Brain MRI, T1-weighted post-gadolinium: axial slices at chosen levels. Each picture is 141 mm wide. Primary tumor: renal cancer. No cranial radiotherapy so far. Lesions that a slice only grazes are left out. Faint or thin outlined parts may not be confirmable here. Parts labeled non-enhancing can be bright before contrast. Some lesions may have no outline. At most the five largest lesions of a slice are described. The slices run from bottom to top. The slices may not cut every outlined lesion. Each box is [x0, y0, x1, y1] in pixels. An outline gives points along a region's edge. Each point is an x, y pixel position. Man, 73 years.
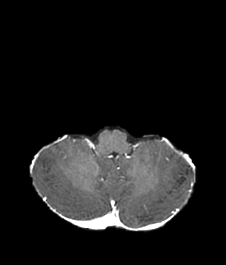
Slice 1: No metastasis recorded here.
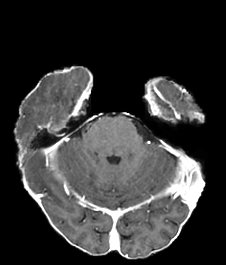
Slice 2: No metastasis is outlined at this level.
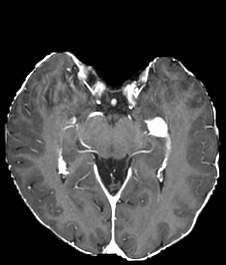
Slice 3: Enhancing lesion in the left cerebral hemisphere, 17 × 13 mm.
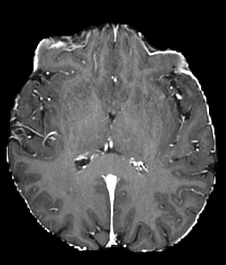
Slice 4: No lesion marked on this slice.
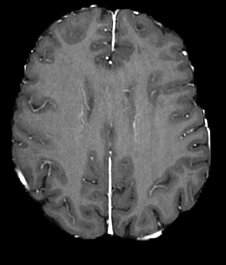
Slice 5: No metastasis recorded here.
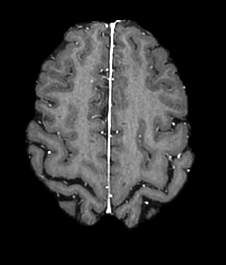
Slice 6: Enhancing lesion in the right frontal lobe, 2 mm.
Two metastases are outlined on this exam, with a total volume of 1.1 mL. The largest by volume lies in the left cerebral hemisphere and measures 17 × 13 mm.